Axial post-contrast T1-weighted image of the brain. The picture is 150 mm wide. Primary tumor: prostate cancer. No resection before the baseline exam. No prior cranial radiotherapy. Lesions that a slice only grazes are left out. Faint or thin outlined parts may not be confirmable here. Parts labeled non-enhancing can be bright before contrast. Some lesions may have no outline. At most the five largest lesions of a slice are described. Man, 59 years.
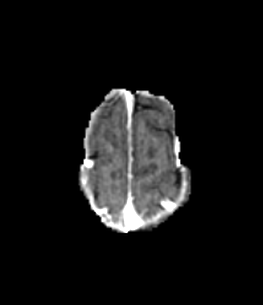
Five lesions are outlined on this slice. There is a thin, surface-based enhancing metastasis over the right frontoparietal region, measuring 39 mm from end to end in two parts. A metastasis, 4 mm, lies at the surface of the right frontal lobe. Over the right frontal region there is a plaque-like enhancing deposit, 29 mm long and up to 4 mm thick. There is a thin, surface-based enhancing metastasis over the left parieto-occipital region, measuring 16 mm long and up to 5 mm thick. A thin, surface-based enhancing metastasis over the left frontoparietal region measures 24 mm long and up to 6 mm thick.